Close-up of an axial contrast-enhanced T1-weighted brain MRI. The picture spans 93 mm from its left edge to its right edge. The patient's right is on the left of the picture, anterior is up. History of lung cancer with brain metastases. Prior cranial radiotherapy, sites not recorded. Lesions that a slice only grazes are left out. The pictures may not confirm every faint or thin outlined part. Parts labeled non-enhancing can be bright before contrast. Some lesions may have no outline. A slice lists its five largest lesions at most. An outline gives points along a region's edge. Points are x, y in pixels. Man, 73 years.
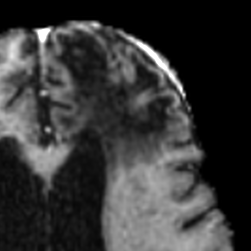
Findings: There is a plaque-like enhancing deposit over the left frontal region, measuring 32 mm long and up to 4 mm thick. Location in the picture: outline 130,34 135,39 138,39 140,42 148,45 152,50 157,52 160,58 167,58 169,67 175,72 177,79 186,91 186,99 182,98 180,90 169,80 167,73 152,58 145,56 142,51 130,43.
Impression: Thin, surface-based enhancing metastasis over the left frontal region.